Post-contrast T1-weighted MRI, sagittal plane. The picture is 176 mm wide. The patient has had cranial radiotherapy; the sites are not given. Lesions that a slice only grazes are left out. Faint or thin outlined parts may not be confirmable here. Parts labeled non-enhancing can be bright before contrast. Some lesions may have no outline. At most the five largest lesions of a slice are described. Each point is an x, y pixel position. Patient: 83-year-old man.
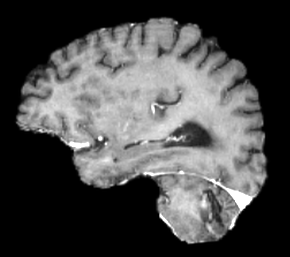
- Postoperative cavity in the right cerebellar hemisphere, 29 × 21 mm. Position: (212, 214).
- Enhancing tissue at the cavity margin, 18 × 12 mm in two parts, lies in the right cerebellar hemisphere. In the picture: parts at (193, 209) and (203, 203).